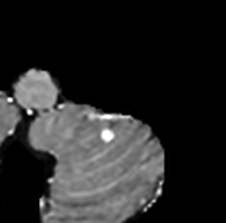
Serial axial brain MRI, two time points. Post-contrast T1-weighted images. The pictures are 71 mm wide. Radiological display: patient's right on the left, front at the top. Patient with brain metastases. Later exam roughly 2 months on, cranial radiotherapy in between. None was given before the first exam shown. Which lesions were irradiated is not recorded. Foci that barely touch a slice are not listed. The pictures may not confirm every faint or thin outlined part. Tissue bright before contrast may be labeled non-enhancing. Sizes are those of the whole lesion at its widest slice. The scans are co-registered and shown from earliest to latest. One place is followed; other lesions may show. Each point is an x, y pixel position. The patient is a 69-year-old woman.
First exam: 6 × 6 mm, 0.07 mL, (107, 135).
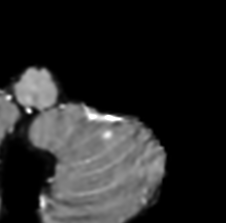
Second exam: 4 mm, 0.03 mL, (107, 134).
Target: a metastasis in the left cerebellar hemisphere. On the second exam, it measures 4 mm, previously 6 mm (volume 0.07 to 0.03 mL).